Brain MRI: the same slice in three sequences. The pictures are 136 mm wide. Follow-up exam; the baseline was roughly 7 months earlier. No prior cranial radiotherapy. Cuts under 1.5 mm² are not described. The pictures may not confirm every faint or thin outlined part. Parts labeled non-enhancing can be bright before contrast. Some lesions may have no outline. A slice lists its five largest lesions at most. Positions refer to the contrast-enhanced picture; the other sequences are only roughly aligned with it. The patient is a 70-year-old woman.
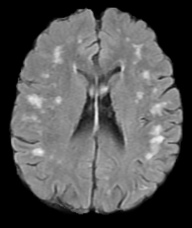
T2 FLAIR image.
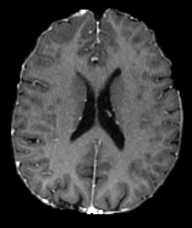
T1-weighted post-gadolinium image.
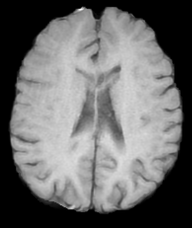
Unenhanced T1-weighted image.
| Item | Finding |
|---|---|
| Lesion 1 | thin, surface-based enhancing metastasis over the right frontal region, 16 mm long and up to 4 mm thick |